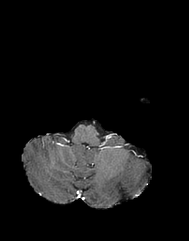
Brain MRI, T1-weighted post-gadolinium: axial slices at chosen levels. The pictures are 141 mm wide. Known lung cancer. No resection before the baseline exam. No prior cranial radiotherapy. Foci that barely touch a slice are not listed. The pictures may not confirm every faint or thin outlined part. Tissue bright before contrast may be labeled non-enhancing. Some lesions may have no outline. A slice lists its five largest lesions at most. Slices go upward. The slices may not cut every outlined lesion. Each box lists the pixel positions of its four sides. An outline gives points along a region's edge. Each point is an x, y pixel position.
Slice 1: No lesion marked on this slice.
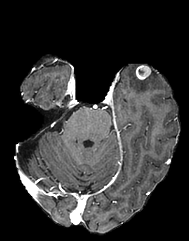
Slice 2: Enhancing metastasis in the left temporal lobe, 13 × 11 mm, box left=136, top=65, right=152, bottom=80.
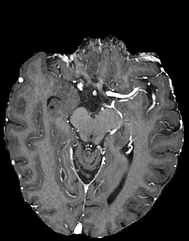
Slice 3: No metastasis recorded here.
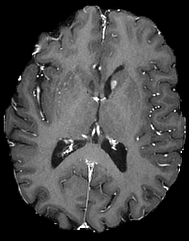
Slice 4: Enhancing metastasis in the left deep gray matter, 7 × 5 mm, box left=111, top=80, right=117, bottom=89.
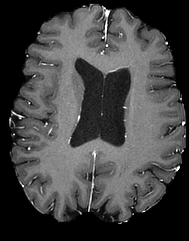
Slice 5: No metastasis recorded here.
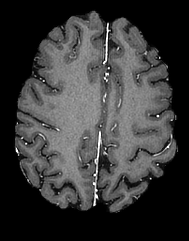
Slice 6: No metastasis is outlined at this level.
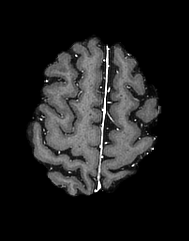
Slice 7: No lesion marked on this slice.
- Two metastases are outlined on this exam, with a total volume of 0.88 mL.
- The largest by volume lies in the left temporal lobe and measures 13 × 11 mm.